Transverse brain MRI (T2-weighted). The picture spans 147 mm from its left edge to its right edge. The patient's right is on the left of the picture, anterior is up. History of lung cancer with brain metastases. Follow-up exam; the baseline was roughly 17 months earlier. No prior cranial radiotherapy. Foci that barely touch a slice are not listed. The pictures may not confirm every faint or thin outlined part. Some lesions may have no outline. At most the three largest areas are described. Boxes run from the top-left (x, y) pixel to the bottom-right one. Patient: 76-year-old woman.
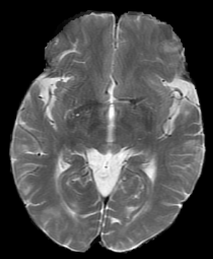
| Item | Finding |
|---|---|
| Edema 1 | 17 × 10 mm in the left frontal lobe; box (158, 37) to (183, 51) |
| Edema 2 | 14 × 8 mm in the left temporal lobe; box (183, 138) to (202, 151) |
| Edema 3 | 12 × 7 mm; box (58, 200) to (72, 213) |